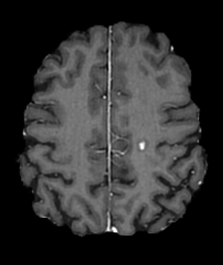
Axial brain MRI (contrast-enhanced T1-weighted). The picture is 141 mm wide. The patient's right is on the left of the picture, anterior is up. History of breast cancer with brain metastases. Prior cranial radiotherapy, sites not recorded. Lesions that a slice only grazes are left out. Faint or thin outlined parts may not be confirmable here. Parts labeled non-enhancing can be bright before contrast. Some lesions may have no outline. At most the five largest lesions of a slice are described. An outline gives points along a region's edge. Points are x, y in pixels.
Findings: A metastasis in the left frontoparietal region measures 6 × 5 mm. Position: outline 141,141 145,141 146,143 146,147 144,150 140,150 138,147 138,144.
Impression: Enhancing metastasis in the left frontoparietal region.